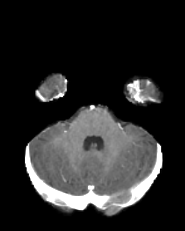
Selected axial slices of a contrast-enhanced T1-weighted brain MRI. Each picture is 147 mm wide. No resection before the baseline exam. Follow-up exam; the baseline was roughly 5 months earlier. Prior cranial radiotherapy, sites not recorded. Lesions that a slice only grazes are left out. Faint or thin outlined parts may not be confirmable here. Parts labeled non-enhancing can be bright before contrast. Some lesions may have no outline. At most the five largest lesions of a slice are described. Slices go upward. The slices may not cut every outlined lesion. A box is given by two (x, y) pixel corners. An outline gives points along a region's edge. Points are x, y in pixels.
Slice 1: No metastasis recorded here.
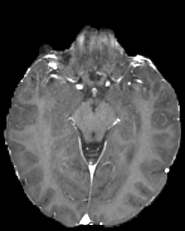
Slice 2: No metastasis is outlined at this level.
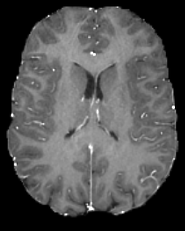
Slice 3: No lesion marked on this slice.
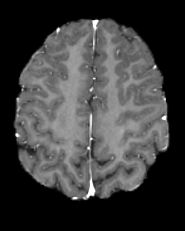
Slice 4: No metastasis recorded here.
Findings: No metastasis is outlined on this exam.